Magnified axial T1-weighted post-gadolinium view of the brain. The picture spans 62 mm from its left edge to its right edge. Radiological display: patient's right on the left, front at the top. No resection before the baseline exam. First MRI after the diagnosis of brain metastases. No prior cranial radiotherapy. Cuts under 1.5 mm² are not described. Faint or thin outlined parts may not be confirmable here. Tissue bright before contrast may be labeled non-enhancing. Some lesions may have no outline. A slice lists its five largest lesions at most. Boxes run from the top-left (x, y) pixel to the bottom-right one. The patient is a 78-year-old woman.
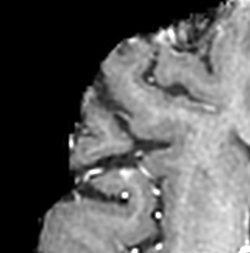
- An enhancing lesion in the right frontal lobe measures 5 mm. Location in the picture: box (117, 167) to (136, 182).